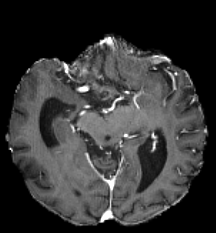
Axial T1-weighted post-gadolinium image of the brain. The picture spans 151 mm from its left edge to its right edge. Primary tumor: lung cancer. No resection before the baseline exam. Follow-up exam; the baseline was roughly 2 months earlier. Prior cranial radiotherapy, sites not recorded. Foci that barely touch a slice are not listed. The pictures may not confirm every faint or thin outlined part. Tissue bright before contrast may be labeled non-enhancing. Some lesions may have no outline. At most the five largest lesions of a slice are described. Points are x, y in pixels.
{"lesion 1": "enhancing lesion in the paramedian frontal region, 10 × 7 mm; (108, 39)"}